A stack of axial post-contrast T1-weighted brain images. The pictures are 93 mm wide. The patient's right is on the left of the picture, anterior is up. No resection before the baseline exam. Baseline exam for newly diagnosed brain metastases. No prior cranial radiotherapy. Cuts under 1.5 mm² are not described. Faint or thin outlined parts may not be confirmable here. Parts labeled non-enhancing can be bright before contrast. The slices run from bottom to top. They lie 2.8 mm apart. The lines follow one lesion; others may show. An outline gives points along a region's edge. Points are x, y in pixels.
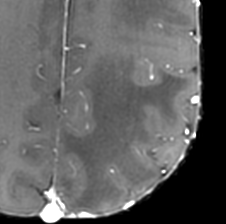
Slice 1: the lesion has no outline here.
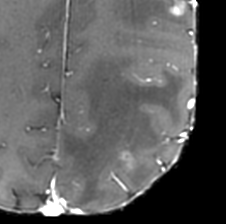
Slice 2: 8 × 6 mm, outline 124,151 130,152 133,156 134,164 131,169 127,169 119,160 119,155.
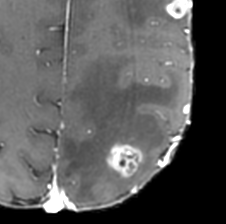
Slice 3: 16 × 16 mm, with a non-enhancing core, outline 118,141 137,146 143,152 143,161 132,177 121,177 107,165 110,148.
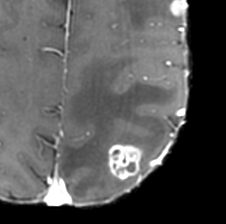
Slice 4: 16 × 16 mm, with a non-enhancing core, outline 113,144 132,144 144,150 136,177 122,182 111,174 107,163.
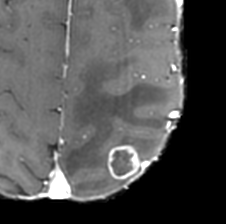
Slice 5: 16 × 15 mm, with a non-enhancing core, outline 122,144 131,145 138,150 143,165 134,177 126,181 117,181 109,174 107,159 110,148.
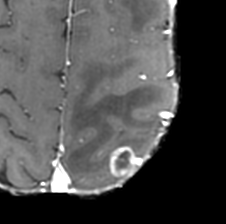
Slice 6: 15 × 12 mm, with a non-enhancing core, outline 120,146 130,146 135,151 138,168 131,177 115,179 110,174 109,158.
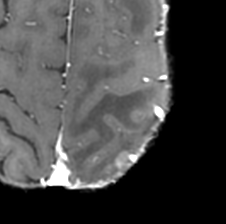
Slice 7: 9 × 6 mm, outline 122,151 131,153 131,161 125,168 116,170 114,168 114,159.
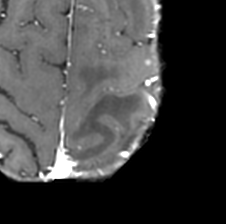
Slice 8: the lesion has no outline here.
The images show a metastasis in the left parietal lobe. It measures 16 × 16 mm in the axial plane and 16 mm in total height, with a volume of 1.9 mL. The non-enhancing core makes up 27% of its volume.